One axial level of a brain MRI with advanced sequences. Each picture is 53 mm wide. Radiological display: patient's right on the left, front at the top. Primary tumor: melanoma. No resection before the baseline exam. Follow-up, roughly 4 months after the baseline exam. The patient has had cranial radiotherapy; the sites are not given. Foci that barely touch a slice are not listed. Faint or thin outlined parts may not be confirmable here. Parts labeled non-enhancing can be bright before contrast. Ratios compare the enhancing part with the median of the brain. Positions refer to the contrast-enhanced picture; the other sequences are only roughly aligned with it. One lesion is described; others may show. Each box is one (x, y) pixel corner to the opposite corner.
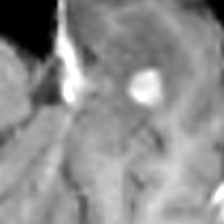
Post-contrast T1-weighted image.
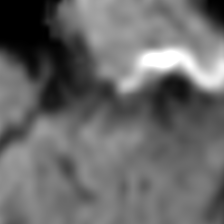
Diffusion-weighted image.
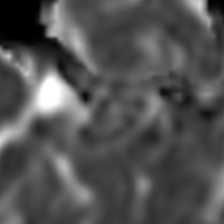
ADC map.
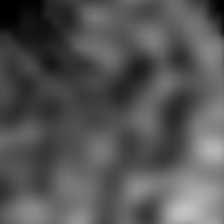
Arterial spin labeling perfusion image.
There is an enhancing nodule in the left temporal lobe, measuring 11 × 11 mm. Position: box (125, 66) to (164, 111). The ADC of the enhancing part is about 1.0 times that of brain. The ASL signal of the enhancing part is about 0.6 times that of brain.